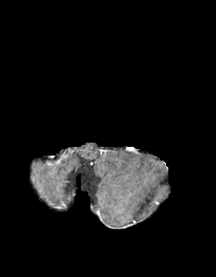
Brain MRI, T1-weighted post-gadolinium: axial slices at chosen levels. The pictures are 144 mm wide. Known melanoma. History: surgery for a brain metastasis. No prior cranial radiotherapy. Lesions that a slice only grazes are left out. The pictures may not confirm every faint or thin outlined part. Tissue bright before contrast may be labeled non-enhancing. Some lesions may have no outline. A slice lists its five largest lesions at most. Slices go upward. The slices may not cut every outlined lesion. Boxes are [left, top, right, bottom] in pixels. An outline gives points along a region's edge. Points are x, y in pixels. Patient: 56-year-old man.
Slice 1: No metastasis recorded here.
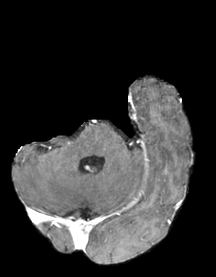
Slice 2: No metastasis recorded here.
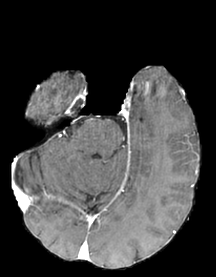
Slice 3: No metastasis is outlined at this level.
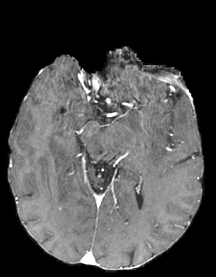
Slice 4: Poorly enhancing lesion in the right temporo-occipital region, 3 mm, box [59, 207, 62, 211]; faint lesion in the left parieto-occipital region, 2 mm, box [126, 246, 129, 248].
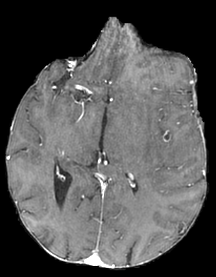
Slice 5: Enhancing metastasis in the left frontal lobe, 3 mm.
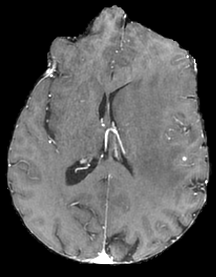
Slice 6: Enhancing nodule in the left frontoparietal region, 4 mm; surgical cavity in the left frontal lobe, 8 × 7 mm.
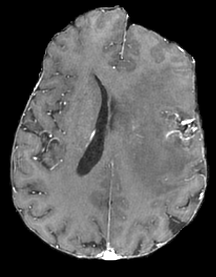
Slice 7: Enhancing tissue at the cavity margin in the left frontal lobe, 7 × 4 mm; surgical cavity in the left frontal lobe, 24 × 20 mm.
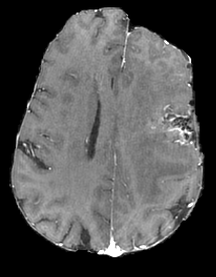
Slice 8: Enhancing tissue at the cavity margin in the left frontal lobe, 15 × 6 mm in two parts; enhancing nodule in the left parietal lobe, 2 mm; enhancement along the surgical cavity in the left frontal lobe, 8 × 2 mm in two parts; surgical cavity in the left frontal lobe, 31 × 20 mm.
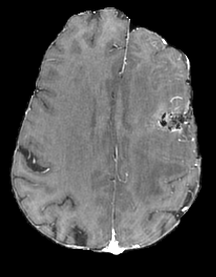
Slice 9: Lesion at the surface of the right frontal region, 4 mm; enhancing tissue at the cavity margin in the left frontal lobe, 3 mm, box [156, 113, 159, 116]; enhancing tissue at the cavity margin in the left frontal lobe, 8 × 2 mm; enhancing tissue at the cavity margin in the left frontal lobe, 9 × 4 mm in two parts; surgical cavity in the left frontal lobe, 28 × 23 mm.
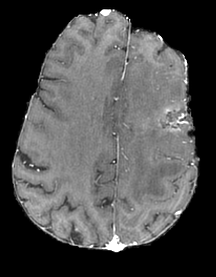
Slice 10: Poorly enhancing lesion in the right parietal lobe, 4 mm, box [35, 212, 41, 218]; enhancing metastasis in the right parietal lobe, 5 mm; lesion at the surface of the right frontal region, 9 × 6 mm; enhancement along the surgical cavity in the left frontal lobe, 4 mm; enhancing tissue at the cavity margin in the left frontal lobe, 8 × 5 mm; surgical cavity in the left frontal lobe, 21 × 17 mm (six outlined lesions in all).
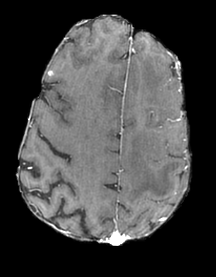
Slice 11: Lesion in the right frontal lobe, 6 × 5 mm.
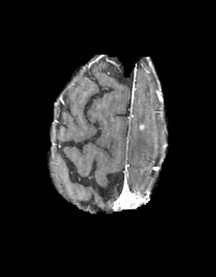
Slice 12: Enhancing metastasis in the left frontal lobe, 7 × 5 mm.
Ten metastases are outlined on this exam, with a total volume of 0.66 mL. The largest by volume, 7 × 5 mm, is in the left frontal lobe. Surgical cavity in the left frontal lobe, 31 × 20 mm, with 0.42 mL of enhancing tissue at its margin.